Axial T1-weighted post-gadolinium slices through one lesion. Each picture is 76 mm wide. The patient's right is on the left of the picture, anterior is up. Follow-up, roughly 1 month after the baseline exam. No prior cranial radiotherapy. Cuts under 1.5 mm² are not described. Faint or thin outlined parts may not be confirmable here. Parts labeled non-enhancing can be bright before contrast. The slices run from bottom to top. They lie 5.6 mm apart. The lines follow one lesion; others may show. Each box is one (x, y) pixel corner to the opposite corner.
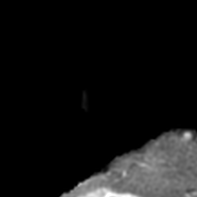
Slice 1: the lesion has no outline here.
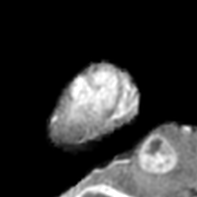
Slice 2: 20 × 16 mm, box (71, 76) to (118, 111).
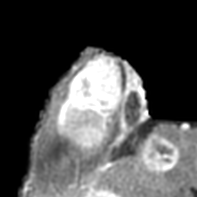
Slice 3: 38 × 21 mm, with a part labeled non-enhancing, box (56, 56) to (121, 150).
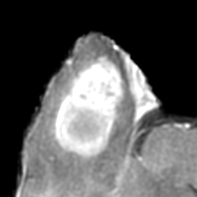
Slice 4: 41 × 24 mm, with a part labeled non-enhancing, box (54, 57) to (125, 158).
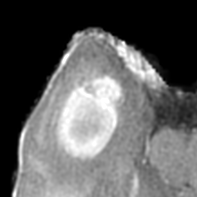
Slice 5: 36 × 24 mm, with a part labeled non-enhancing, box (56, 74) to (123, 160).
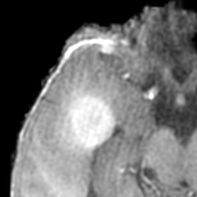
Slice 6: 25 × 20 mm, with a part labeled non-enhancing, box (61, 94) to (115, 156).
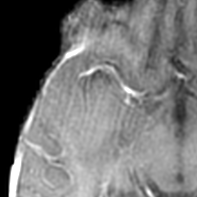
Slice 7: 10 × 8 mm, with a part labeled non-enhancing, box (81, 114) to (103, 138).
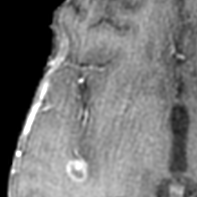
Slice 8: the lesion has no outline here.
{"lesion": "metastasis in the right temporal lobe", "size": "41 × 24 mm axial, 33 mm high, 15 mL", "part labeled non-enhancing": "59%"}